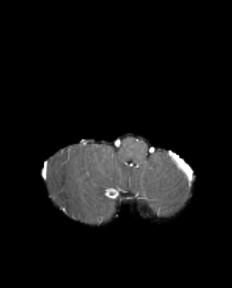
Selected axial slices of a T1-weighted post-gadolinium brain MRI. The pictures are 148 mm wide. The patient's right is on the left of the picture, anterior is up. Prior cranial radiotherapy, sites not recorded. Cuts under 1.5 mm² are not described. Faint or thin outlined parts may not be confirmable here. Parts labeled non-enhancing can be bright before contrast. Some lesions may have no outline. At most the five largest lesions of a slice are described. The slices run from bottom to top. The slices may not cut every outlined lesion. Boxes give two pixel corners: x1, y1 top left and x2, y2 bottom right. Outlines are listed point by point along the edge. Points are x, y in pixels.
Slice 1: Metastasis in the right cerebellar hemisphere, 10 × 7 mm, outline 107,188 114,188 120,194 116,199 107,198 105,195 105,191.
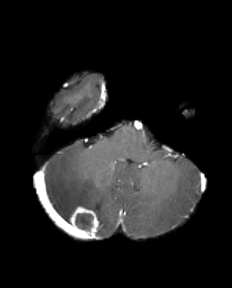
Slice 2: Ring-enhancing metastasis in the right cerebellar hemisphere, 21 × 17 mm, outline 78,206 82,206 88,210 93,210 98,217 98,230 94,235 80,234 70,224 70,215 76,210.
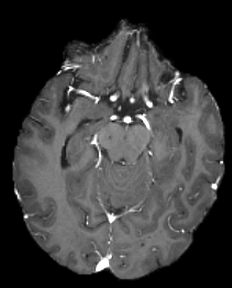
Slice 3: No metastasis is outlined at this level.
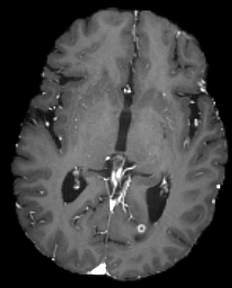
Slice 4: Metastasis in the left occipital lobe, 7 × 7 mm, outline 138,223 147,225 143,235 135,230.
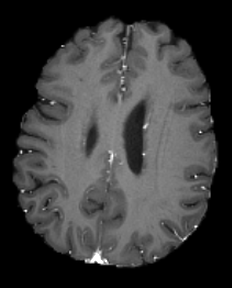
Slice 5: No metastasis is outlined at this level.
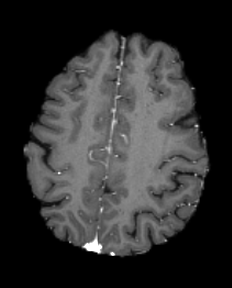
Slice 6: No metastasis is outlined at this level.
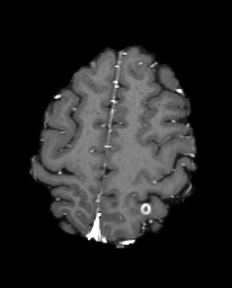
Slice 7: Enhancing metastasis in the left parietal lobe, 8 × 8 mm, outline 145,202 149,203 151,206 152,210 150,214 143,214 139,211 139,207.
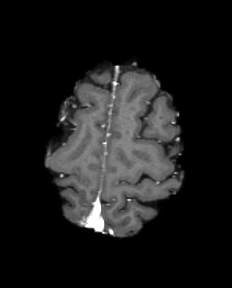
Slice 8: No metastasis recorded here.
The exam shows four outlined metastases, 3.6 mL in all. The largest by volume lies in the right cerebellar hemisphere and measures 21 × 17 mm. Two lie above the tentorium and two below it.